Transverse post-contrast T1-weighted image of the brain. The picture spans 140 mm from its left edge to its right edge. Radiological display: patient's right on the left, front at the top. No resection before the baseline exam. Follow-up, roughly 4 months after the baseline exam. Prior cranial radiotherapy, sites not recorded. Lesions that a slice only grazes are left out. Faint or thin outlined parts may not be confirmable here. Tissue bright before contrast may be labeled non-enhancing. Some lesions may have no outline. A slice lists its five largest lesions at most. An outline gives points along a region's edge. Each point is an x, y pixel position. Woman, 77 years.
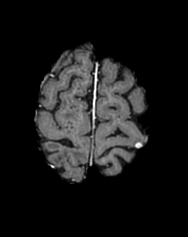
Findings: A metastasis, 6 × 5 mm, lies at the surface of the left frontoparietal region. Location in the picture: outline 136,143 142,143 143,147 141,147 139,149 135,147.
Impression: Metastasis at the surface of the left frontoparietal region.